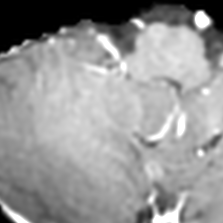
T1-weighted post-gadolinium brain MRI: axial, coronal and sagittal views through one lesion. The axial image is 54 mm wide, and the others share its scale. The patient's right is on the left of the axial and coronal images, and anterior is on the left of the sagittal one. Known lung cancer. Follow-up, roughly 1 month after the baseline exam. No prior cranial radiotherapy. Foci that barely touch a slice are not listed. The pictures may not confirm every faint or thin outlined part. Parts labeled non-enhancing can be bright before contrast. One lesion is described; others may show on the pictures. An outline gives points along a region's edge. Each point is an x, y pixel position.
Axial: 5 × 5 mm, outline 148,160 157,160 165,174 147,179 143,165.
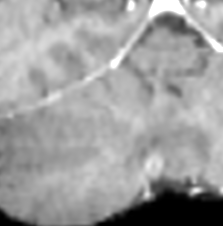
Coronal: 6 × 6 mm, outline 149,151 165,156 162,173 143,173.
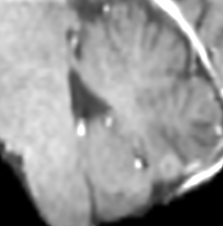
Sagittal: 6 × 5 mm, outline 169,151 180,160 177,174 160,171 160,160.
{"lesion": "metastasis in the cerebellum near the midline", "size": "5 × 5 mm axial, 5 mm high, 0.06 mL"}